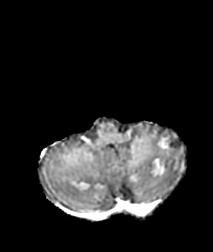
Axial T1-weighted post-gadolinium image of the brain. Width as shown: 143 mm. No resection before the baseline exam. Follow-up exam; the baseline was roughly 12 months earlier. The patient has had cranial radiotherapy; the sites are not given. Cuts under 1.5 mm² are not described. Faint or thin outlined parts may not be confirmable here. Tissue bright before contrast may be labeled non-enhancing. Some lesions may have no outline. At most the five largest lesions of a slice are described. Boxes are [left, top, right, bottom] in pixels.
Five lesions are outlined on this slice. A metastasis in the right cerebellar hemisphere measures 22 × 8 mm in two parts. Location in the picture: parts at box [71, 180, 91, 191] and box [94, 182, 104, 190]. A lesion in the right cerebellar hemisphere measures 4 mm. Its enhancement is faint at this level. In the picture: box [93, 194, 98, 199]. In the left cerebellar hemisphere there is an enhancing metastasis, 8 × 6 mm. Location in the picture: box [129, 174, 140, 183]. A metastasis in the left cerebellar hemisphere measures 13 × 10 mm. Position: box [150, 158, 166, 177]. In the left cerebellar hemisphere there is an enhancing lesion, 9 × 8 mm. Position: box [158, 137, 169, 149].